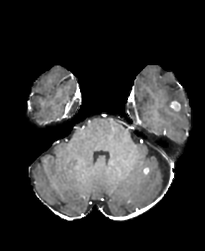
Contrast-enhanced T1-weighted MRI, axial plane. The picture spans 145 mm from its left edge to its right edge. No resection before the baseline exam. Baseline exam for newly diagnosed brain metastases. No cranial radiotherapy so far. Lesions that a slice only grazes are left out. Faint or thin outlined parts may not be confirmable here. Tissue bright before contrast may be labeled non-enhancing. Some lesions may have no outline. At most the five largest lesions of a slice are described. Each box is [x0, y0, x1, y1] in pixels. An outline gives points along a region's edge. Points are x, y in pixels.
This slice shows three metastases. An enhancing nodule, 3 mm, lies in the left cerebellar hemisphere. Position: box [127, 200, 131, 204]. In the left cerebellar hemisphere there is an enhancing nodule, 6 × 5 mm. Location in the picture: outline 145,167 149,167 150,169 148,175 143,174 143,169. In the left temporal lobe there is an enhancing metastasis, 9 × 7 mm. Position: outline 172,101 177,101 181,104 181,111 180,112 175,112 170,108 170,103.